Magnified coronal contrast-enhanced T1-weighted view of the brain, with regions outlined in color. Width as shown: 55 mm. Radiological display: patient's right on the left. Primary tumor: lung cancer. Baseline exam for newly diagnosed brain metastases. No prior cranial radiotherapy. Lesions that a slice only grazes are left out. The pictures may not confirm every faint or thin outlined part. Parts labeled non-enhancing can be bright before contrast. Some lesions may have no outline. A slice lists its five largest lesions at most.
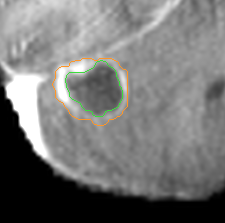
Orange: tumor; green: non-enhancing core.
Findings: A ring-enhancing lesion near the tentorium on the right measures 20 × 17 mm. A rim of enhancement surrounds a non-enhancing core.